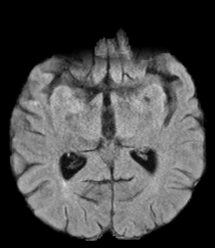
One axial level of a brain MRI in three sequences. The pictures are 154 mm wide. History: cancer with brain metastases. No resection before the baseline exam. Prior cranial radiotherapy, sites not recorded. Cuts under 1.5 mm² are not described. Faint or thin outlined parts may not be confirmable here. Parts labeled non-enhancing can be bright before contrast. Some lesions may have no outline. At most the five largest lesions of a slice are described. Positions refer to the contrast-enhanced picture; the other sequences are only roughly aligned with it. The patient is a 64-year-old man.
T2 FLAIR image.
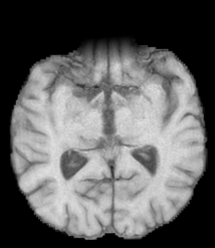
Unenhanced T1-weighted image.
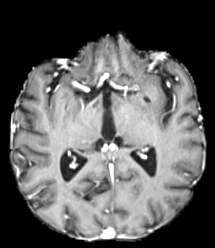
Contrast-enhanced T1-weighted image.
- A metastasis in the right parieto-occipital region measures 6 × 4 mm. No surrounding edema is seen on this slice.